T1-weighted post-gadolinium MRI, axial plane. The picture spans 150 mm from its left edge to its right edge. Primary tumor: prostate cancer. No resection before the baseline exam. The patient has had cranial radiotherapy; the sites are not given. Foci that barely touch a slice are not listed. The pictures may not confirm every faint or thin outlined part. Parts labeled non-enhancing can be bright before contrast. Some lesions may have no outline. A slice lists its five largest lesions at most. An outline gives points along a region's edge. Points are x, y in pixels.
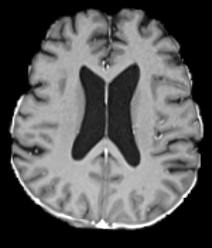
Findings: This slice shows four metastases. A sheet-like enhancing lesion, 70 mm long and up to 7 mm thick, lies over the right cerebral hemisphere. Location in the picture: outline 11,162 17,166 18,171 20,172 25,184 31,189 31,191 36,196 38,196 38,198 41,201 46,203 49,208 61,212 64,215 76,216 86,224 86,228 77,228 75,226 70,226 68,223 64,222 54,215 51,215 40,205 38,205 25,192 23,186 18,181 14,173. A plaque-like enhancing deposit, 30 mm long and up to 4 mm thick, lies over the right frontoparietal region. In the picture: outline 21,96 24,96 24,102 23,107 21,108 20,113 18,114 17,117 17,123 15,124 15,136 13,138 13,134 11,133 11,126 13,124 14,110 15,107 17,106 18,100 20,99. A plaque-like enhancing deposit over the left cerebral hemisphere measures 80 mm long and up to 4 mm thick. Location in the picture: outline 200,153 201,166 198,170 198,178 196,179 195,186 175,211 173,211 165,218 163,218 161,221 156,222 153,225 136,229 116,229 116,226 122,223 129,223 130,225 132,225 134,223 147,223 167,212 168,209 181,198 183,193 187,192 188,189 191,187 193,178 195,177 196,166 198,165. There is a thin, surface-based enhancing metastasis over the left frontoparietal region, measuring 27 mm long and up to 3 mm thick. Location in the picture: outline 193,103 198,104 199,113 201,114 201,118 203,123 203,137 201,140 199,140 199,136 201,134 201,125 199,124 198,115 196,114 195,107 193,106.
Impression: Multiple brain metastases.